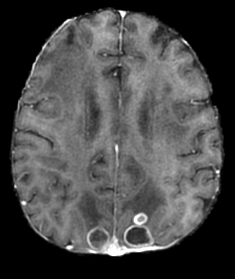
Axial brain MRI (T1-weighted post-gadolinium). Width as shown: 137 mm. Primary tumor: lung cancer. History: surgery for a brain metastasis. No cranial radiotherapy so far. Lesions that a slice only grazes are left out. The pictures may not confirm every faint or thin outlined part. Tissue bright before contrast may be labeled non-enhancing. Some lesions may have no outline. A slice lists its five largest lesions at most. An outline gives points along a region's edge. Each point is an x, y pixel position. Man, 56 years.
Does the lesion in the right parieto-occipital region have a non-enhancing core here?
Yes, a non-enhancing core is outlined in it.
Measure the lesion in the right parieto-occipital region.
About 17 × 16 mm.
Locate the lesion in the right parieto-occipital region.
Outline 95,226 103,226 112,237 112,248 104,254 91,252 86,242 87,232.